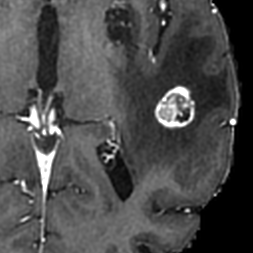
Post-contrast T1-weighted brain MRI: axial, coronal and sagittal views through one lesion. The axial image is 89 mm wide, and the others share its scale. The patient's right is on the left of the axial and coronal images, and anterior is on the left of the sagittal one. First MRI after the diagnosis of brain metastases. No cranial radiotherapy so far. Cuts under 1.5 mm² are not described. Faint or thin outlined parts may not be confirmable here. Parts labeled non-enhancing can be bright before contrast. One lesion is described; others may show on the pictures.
Axial: 17 × 14 mm.
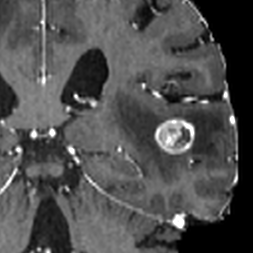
Coronal: 15 × 14 mm.
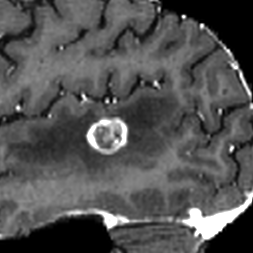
Sagittal: 16 × 14 mm.
Findings: There is an enhancing metastasis in the left temporal lobe. Overall size: 17 × 14 mm axially, 13 mm craniocaudally; volume 1.5 mL. The non-enhancing core makes up 15% of its volume.